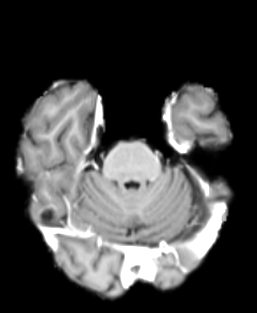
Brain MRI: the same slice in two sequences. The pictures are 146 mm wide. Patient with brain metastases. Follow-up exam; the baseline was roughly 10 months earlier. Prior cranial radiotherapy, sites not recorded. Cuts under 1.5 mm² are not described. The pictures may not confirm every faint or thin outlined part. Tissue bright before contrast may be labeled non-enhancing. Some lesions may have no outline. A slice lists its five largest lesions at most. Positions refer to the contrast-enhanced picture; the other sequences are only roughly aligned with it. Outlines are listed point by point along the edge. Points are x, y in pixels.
Contrast-enhanced T1-weighted image.
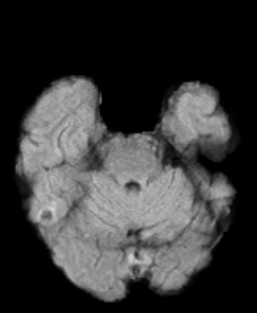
T2 FLAIR image.
Postoperative cavity in the right temporal lobe, 10 × 8 mm. Position: outline 50,207 57,211 57,217 51,222 43,222 40,214 42,210 49,209. There is enhancing tissue at the cavity margin in the right temporal lobe, measuring 12 mm long and up to 3 mm thick. It barely stands out from the surrounding brain here. There is no edema around it at this level. Position: outline 49,204 54,204 56,205 58,207 58,213 52,207 50,209 44,210 41,214 38,214 38,211 40,210 42,207.